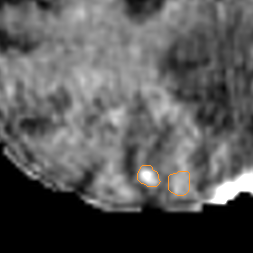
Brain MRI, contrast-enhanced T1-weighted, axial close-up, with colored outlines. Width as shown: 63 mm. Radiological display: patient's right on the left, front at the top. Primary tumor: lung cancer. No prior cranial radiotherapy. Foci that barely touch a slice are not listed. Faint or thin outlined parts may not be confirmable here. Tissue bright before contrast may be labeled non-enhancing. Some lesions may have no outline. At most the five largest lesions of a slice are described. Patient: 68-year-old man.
Orange: tumor.
An enhancing lesion, 13 × 7 mm in two parts, lies in the right parieto-occipital region.